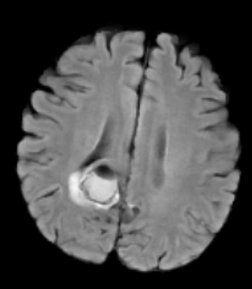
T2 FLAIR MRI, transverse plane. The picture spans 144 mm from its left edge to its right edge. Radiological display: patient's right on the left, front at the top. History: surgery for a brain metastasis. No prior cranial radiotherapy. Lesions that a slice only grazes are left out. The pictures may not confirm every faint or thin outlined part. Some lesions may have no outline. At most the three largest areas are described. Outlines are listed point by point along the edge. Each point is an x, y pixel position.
The surgical cavity in the right cerebral hemisphere is bordered by 33 × 18 mm of bright signal, edema or treatment change. Extent of the bright signal: outline 76,171 83,173 83,182 80,186 86,193 87,200 92,204 103,205 117,197 119,203 107,210 99,210 88,206 80,206 71,201 70,191 67,188 67,178. A further patch of bright signal, 7 × 3 mm, borders the same cavity. Extent of the bright signal: outline 90,165 94,165 94,169 93,169 91,172 84,173.